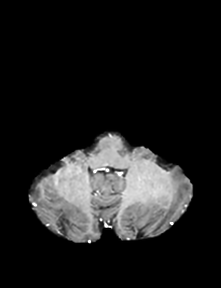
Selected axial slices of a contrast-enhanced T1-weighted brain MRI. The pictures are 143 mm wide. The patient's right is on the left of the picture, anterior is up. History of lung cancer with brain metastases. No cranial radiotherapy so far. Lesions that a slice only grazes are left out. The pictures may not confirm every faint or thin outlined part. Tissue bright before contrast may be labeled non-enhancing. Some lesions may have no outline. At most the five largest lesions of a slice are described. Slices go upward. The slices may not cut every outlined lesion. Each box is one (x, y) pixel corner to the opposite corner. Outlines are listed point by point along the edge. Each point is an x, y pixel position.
Slice 1: No metastasis is outlined at this level.
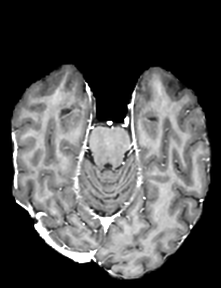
Slice 2: No metastasis recorded here.
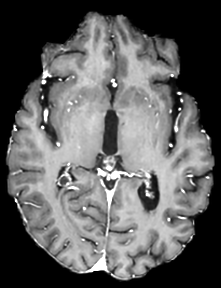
Slice 3: No lesion marked on this slice.
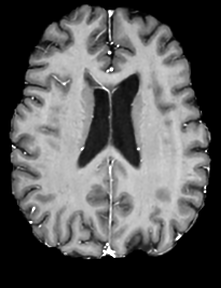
Slice 4: No lesion marked on this slice.
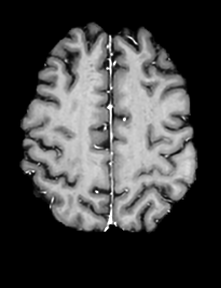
Slice 5: No metastasis is outlined at this level.
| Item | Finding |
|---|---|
| Metastases | none outlined |